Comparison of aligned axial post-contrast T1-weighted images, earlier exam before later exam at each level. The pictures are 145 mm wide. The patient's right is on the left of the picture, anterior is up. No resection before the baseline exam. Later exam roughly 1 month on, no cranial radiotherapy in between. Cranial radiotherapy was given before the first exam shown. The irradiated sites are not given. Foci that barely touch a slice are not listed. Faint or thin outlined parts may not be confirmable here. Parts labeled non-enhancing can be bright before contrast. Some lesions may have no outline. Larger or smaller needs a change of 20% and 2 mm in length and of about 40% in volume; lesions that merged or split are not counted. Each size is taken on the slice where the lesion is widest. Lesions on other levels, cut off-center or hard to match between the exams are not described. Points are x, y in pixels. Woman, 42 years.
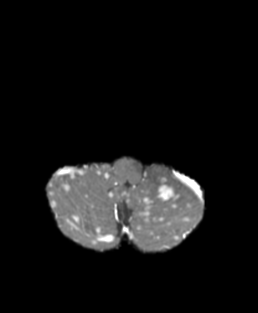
Level 1, earlier: lesion over the right cerebellar hemisphere, 30 mm, largest parts at (73, 226) and (108, 238) and (66, 187); lesion in the right cerebellar hemisphere, 5 mm, (53, 204); lesion in the left cerebellar hemisphere, 3 mm, faint, (150, 233).
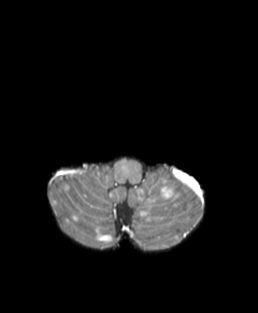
Level 1, later: the lesion over the right cerebellar hemisphere has a volume of 1.0 mL, previously 4.8 mL, largest parts at (106, 237) and (75, 217) and (110, 195); the lesion in the right cerebellar hemisphere measures 4 mm, previously 5 mm (volume 0.05 to 0.02 mL), (54, 201); the lesion in the left cerebellar hemisphere is not outlined any more (3 mm before).
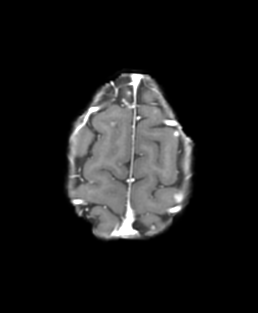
Level 2, earlier: lesion in the left frontoparietal region, 3 mm, (153, 226); lesion in the left frontal lobe, 4 mm, (176, 133).
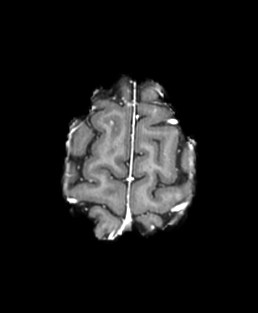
Level 2, later: the lesion in the left frontoparietal region measures 2 mm against 3 mm before (volume 0.009 to 0.004 mL), (150, 226); the lesion in the left frontal lobe is not outlined any more (4 mm before).
{"changes": "two no longer outlined"}